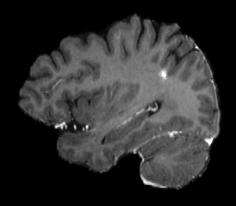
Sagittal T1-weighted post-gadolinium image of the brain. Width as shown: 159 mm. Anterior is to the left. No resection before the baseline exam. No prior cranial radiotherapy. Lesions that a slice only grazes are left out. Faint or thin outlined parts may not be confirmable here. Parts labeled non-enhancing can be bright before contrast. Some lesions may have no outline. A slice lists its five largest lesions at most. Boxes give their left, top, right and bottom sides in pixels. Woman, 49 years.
There is a faint lesion in the left frontal lobe, measuring 6 × 4 mm. In the picture: box left=113, top=30, right=121, bottom=38. A metastatic lesion in the left parietal lobe measures 11 × 7 mm. It has a part labeled non-enhancing. Location in the picture: box left=158, top=69, right=169, bottom=84.